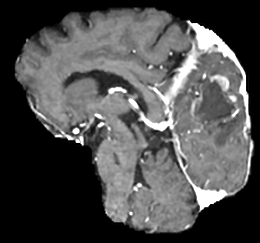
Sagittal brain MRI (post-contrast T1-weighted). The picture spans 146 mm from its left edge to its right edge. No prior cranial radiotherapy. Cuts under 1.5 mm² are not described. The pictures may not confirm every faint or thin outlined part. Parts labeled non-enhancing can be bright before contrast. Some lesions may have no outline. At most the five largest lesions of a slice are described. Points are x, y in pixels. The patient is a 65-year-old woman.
Findings: A resection cavity of 31 × 29 mm lies in the right parieto-occipital region. Position: (212, 105). In the right frontoparietal region there is enhancing tissue at the cavity margin, 22 × 9 mm in two parts. Location in the picture: parts at (223, 80) and (233, 98).
Impression: Enhancing tissue at the cavity margin in the right frontoparietal region.